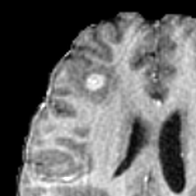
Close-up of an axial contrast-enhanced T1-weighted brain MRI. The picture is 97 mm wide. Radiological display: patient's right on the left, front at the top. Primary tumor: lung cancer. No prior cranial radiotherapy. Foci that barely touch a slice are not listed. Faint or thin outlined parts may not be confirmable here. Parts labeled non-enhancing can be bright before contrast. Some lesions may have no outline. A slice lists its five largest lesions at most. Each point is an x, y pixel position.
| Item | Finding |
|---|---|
| Lesion 1 | metastasis in the right frontal lobe, 11 × 9 mm; (95, 81) |